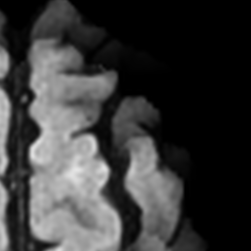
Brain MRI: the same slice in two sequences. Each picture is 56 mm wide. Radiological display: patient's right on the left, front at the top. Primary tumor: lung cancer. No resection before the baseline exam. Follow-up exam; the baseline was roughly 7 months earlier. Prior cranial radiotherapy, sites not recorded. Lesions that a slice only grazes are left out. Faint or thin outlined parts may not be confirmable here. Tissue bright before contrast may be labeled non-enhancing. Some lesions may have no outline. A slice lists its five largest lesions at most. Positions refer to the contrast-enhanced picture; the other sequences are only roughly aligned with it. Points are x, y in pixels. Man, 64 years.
T2 FLAIR image.
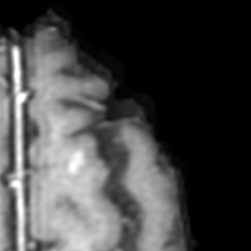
Contrast-enhanced T1-weighted image.
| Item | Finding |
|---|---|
| Lesion 1 | enhancing metastasis in the left frontal lobe, 6 × 4 mm; (76, 161) |